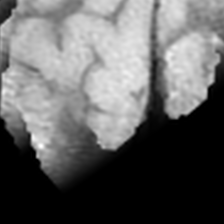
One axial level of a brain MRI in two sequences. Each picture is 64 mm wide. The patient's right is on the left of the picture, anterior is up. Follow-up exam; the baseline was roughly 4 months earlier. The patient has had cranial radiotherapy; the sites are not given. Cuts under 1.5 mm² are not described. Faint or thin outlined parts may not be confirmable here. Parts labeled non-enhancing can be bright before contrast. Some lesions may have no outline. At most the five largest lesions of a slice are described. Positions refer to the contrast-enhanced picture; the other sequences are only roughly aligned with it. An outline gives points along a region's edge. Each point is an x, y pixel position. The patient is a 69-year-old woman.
Unenhanced T1-weighted image.
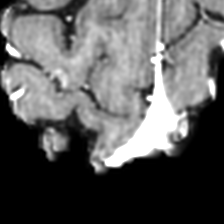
Contrast-enhanced T1-weighted image.
- In the right frontoparietal region there is an enhancing metastasis, 6 × 3 mm. In the picture: outline 56,68 62,70 63,75 68,76 67,87 61,85 60,77 52,74.